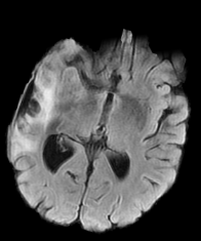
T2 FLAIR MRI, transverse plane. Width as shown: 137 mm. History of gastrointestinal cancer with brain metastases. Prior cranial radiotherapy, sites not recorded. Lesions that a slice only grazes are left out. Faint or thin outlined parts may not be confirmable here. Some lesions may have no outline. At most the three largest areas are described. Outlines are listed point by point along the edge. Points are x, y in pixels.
The surgical cavity in the right temporal lobe is bordered by 66 × 25 mm of bright signal, edema or treatment change. Extent of the bright signal: outline (38, 69) (43, 84) (51, 81) (49, 71) (58, 77) (54, 94) (59, 101) (53, 106) (58, 113) (46, 125) (31, 125) (30, 129) (24, 129) (24, 125) (19, 124) (21, 132) (30, 138) (40, 138) (40, 148) (36, 153) (25, 152) (13, 159) (11, 144) (15, 122) (24, 120) (28, 125) (26, 114) (34, 118) (42, 111) (35, 97) (40, 90) (35, 83).